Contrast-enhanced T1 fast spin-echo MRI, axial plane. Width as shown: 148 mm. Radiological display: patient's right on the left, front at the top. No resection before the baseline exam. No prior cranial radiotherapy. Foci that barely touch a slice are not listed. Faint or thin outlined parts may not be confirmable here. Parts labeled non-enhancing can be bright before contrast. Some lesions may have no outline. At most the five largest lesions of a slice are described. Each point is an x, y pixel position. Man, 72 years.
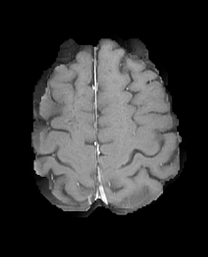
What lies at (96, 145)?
A metastasis in the paramedian frontoparietal region measures 9 × 2 mm.
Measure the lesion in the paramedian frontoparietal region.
About 9 × 2 mm.